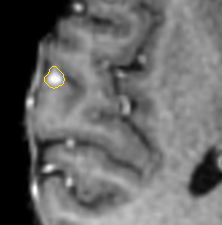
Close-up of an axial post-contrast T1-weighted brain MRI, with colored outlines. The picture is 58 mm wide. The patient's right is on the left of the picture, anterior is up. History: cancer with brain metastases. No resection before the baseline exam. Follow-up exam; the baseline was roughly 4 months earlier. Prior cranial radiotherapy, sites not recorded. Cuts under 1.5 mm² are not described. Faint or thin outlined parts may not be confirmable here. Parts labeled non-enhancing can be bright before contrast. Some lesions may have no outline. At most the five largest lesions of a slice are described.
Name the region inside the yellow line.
There is a metastasis in the right frontoparietal region, measuring 6 × 5 mm.